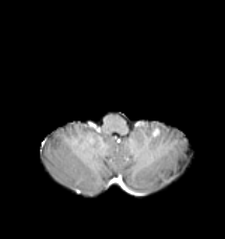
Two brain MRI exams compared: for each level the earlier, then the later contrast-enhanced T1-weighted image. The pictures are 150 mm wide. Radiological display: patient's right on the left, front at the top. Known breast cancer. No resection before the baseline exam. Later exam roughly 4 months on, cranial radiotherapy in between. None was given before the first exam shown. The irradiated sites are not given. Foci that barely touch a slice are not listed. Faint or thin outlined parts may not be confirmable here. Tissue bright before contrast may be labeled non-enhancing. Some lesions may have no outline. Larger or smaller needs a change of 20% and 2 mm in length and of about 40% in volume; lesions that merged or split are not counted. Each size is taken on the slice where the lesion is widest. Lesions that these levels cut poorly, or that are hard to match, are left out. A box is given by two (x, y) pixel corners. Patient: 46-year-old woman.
Level 1, earlier: lesion in the left cerebellar hemisphere, 8 mm, box (153, 127)-(161, 137).
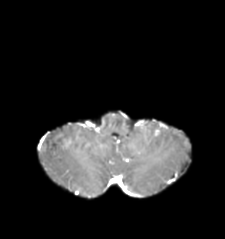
Level 1, later: the lesion in the left cerebellar hemisphere has shrunk from 8 to 5 mm, box (154, 129)-(159, 136).
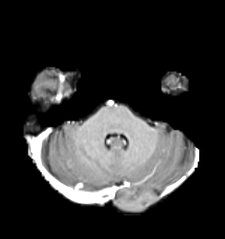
Level 2, earlier: lesion in the left cerebellar hemisphere, 3 mm, faint, box (162, 148)-(166, 152).
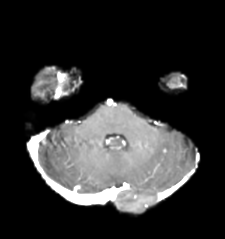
Level 2, later: the lesion in the left cerebellar hemisphere measures 5 mm against 3 mm before (volume 0.009 to 0.03 mL), box (162, 150)-(167, 153).
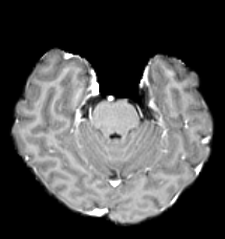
Level 3, earlier: lesion near the tentorium on the left, 5 mm, box (181, 154)-(186, 160).
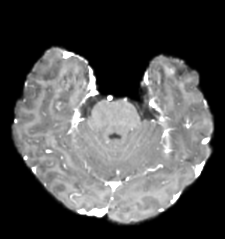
Level 3, later: the lesion near the tentorium on the left measures 3 mm against 5 mm before (volume 0.03 to 0.01 mL), box (182, 156)-(187, 160).
Outlined metastases on the whole exam: three earlier, three now. Their total volume went from 0.13 to 0.07 mL. Among the lesions described: one smaller.